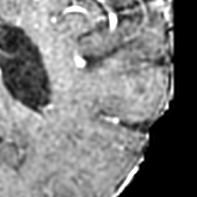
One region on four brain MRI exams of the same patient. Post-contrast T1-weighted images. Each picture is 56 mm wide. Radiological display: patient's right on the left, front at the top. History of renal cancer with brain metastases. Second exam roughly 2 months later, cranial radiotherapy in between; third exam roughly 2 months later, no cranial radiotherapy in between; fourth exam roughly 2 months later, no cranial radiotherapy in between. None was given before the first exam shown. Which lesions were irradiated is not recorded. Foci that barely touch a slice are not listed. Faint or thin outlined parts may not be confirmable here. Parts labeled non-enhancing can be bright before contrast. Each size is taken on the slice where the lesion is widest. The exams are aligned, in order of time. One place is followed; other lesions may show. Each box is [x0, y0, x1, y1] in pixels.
First exam: no lesion outlined at this place.
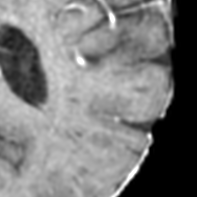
Second exam: no lesion outlined at this place.
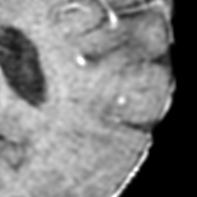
Third exam: 3 mm, 0.009 mL, box [119, 95, 125, 105].
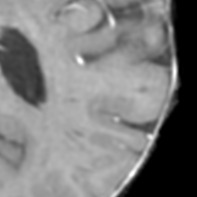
Fourth exam: no lesion outlined at this place.
The images follow a metastasis in the left temporoparietal region. On the second exam, it has no outline yet. On the third exam, it is new, measuring 3 mm. On the fourth exam, it has no outline now; it measured 3 mm.